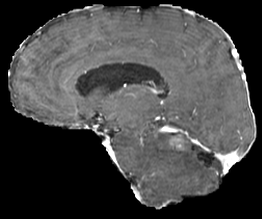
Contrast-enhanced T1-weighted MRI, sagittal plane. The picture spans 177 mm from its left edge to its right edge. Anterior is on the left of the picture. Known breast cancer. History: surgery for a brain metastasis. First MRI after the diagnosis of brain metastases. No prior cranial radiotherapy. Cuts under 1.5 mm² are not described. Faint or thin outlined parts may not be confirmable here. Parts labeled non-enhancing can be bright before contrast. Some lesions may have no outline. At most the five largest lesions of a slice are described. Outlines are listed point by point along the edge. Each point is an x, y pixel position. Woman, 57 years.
- Postoperative cavity in the medial cerebellum, mostly on the right, 49 × 22 mm. Position: parts at outline (171, 130) (184, 130) (186, 138) (194, 146) (207, 153) (216, 153) (221, 160) (220, 171) (212, 179) (207, 178) (197, 169) (189, 166) (184, 157) (179, 157) (173, 151) (160, 151) (155, 146) (155, 138) (163, 138) (164, 134) (168, 134) and outline (155, 133) (159, 133) (160, 136) (155, 137).